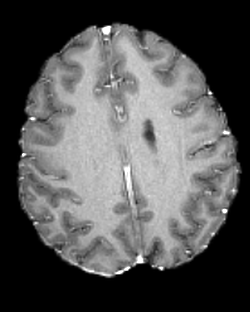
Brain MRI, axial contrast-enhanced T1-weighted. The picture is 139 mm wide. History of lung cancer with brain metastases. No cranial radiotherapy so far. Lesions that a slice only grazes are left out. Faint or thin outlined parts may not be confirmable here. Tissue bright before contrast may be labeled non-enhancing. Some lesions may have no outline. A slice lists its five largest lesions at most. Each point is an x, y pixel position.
There is a metastasis in the right frontoparietal region, measuring 8 × 6 mm. It has a part labeled non-enhancing. Location in the picture: (94, 171). There is a faint lesion in the left frontoparietal region, measuring 7 × 4 mm. In the picture: (213, 138).